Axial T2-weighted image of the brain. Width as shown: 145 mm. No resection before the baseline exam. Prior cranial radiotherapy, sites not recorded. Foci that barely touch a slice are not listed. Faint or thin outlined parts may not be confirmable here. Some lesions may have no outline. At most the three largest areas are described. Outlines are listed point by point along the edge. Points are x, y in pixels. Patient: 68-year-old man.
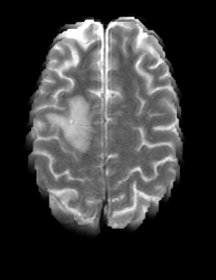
Edema of 39 × 31 mm is seen at this level, with no outlined lesion in it. Extent of the bright signal: outline 75,96 82,96 90,105 88,115 90,132 85,153 79,153 73,148 60,131 50,132 49,123 46,120 46,113 64,113 68,108 68,101.